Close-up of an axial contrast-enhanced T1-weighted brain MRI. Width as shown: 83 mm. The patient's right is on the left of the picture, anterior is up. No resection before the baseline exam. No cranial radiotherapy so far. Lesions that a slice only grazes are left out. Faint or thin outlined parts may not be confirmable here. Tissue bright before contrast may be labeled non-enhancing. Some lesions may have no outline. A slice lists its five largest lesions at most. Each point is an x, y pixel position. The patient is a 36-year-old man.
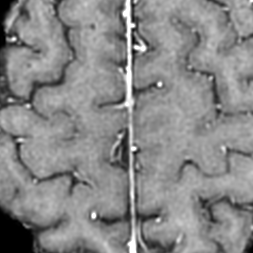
- A metastasis in the paramedian frontal region measures 4 mm. It has a part labeled non-enhancing. Location in the picture: (142, 111).